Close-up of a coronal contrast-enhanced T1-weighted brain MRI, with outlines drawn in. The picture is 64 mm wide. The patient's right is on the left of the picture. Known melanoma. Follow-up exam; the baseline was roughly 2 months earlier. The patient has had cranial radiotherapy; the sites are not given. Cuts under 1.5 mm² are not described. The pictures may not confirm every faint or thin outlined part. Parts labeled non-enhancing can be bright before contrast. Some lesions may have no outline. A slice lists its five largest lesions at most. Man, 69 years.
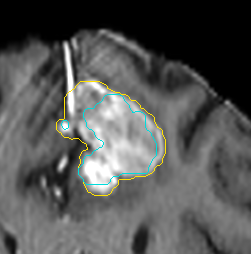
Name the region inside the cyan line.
The part labeled non-enhancing, 24 × 21 mm.
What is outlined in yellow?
A metastasis in the left frontal lobe measures 30 × 26 mm. It has a part labeled non-enhancing.